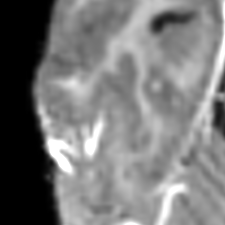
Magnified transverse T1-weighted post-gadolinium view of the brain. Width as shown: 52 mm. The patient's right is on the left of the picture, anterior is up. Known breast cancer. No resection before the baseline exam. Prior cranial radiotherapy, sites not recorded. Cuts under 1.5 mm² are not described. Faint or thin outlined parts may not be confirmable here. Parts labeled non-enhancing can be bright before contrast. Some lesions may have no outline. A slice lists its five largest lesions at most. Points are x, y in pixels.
Findings: There is an enhancing metastasis in the right temporal lobe, measuring 2 mm. Location in the picture: (72, 82).
Impression: Metastatic lesion in the right temporal lobe.